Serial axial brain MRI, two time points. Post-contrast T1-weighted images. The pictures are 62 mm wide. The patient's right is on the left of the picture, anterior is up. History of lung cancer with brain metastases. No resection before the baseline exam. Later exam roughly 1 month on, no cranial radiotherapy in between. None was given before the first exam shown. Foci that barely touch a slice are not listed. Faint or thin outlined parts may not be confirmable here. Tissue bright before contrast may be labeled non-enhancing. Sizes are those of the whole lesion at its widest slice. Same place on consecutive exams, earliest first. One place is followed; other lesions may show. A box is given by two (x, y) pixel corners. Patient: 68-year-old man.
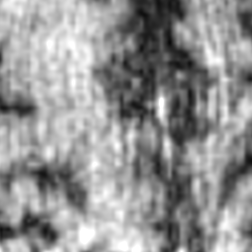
First exam: no lesion outlined at this place.
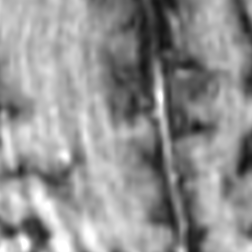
Second exam: 5 mm, 0.02 mL, box (55, 148)-(70, 163).
- The images follow a lesion in the right frontal lobe.
- On the second exam, it was not there before and measures 5 mm.